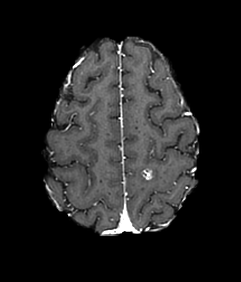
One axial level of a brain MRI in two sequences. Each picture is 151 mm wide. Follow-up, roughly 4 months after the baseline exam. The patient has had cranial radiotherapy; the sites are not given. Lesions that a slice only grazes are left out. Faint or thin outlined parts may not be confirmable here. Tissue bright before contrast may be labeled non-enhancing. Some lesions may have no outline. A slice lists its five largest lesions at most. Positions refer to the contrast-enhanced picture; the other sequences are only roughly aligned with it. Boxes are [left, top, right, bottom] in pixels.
Contrast-enhanced T1-weighted image.
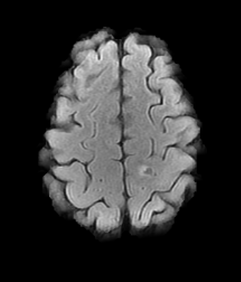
FLAIR image.
Two metastases lie at this level. In the right frontal lobe there is a poorly enhancing lesion, 2 mm. Location in the picture: box [81, 72, 83, 75]. An enhancing lesion in the left frontoparietal region measures 9 × 8 mm. Bright T2/FLAIR signal (edema or treatment change) of 8 × 7 mm is outlined beside it. Position: box [141, 169, 154, 180].